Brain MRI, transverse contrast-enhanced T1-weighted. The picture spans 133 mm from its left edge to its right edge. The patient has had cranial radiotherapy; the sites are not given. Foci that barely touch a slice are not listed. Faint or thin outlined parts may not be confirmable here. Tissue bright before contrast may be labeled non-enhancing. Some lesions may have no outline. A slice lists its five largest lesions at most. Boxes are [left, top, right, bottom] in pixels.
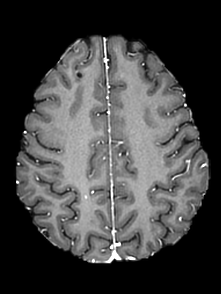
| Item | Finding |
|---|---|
| Lesion 1 | metastasis in the right parietal lobe, 4 mm; box [83, 194, 88, 199] |